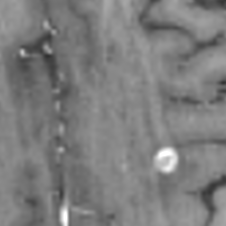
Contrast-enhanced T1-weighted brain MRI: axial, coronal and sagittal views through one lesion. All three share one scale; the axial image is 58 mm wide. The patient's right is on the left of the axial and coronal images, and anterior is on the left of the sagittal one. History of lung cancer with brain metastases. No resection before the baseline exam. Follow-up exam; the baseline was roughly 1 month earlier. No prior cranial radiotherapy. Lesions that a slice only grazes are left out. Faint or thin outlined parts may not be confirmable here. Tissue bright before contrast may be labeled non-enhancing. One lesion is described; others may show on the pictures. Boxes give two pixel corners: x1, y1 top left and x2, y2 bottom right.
Axial: 8 × 7 mm, box x1=153 y1=147 x2=178 y2=175.
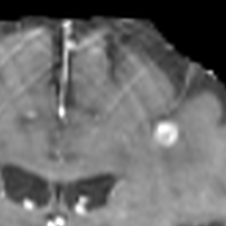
Coronal: 8 × 7 mm, box x1=153 y1=121 x2=178 y2=148.
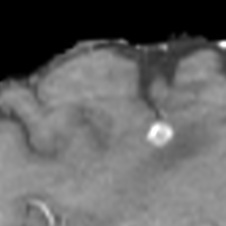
Sagittal: 8 × 7 mm, box x1=147 y1=120 x2=175 y2=148.
- The images show an enhancing lesion in the left frontal lobe.
- Overall size: 8 × 7 mm axially, 7 mm craniocaudally; volume 0.17 mL.